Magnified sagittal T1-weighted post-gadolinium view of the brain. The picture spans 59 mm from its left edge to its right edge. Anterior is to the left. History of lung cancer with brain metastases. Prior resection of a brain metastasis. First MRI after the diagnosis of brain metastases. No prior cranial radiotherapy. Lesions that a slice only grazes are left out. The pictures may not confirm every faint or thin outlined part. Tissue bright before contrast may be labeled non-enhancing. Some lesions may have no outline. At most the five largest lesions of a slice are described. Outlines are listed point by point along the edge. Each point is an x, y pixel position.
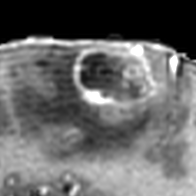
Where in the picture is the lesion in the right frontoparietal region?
Outline 93,44 150,54 164,79 161,99 145,108 82,102 72,62.
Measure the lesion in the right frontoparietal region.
About 28 × 22 mm.
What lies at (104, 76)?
A centrally non-enhancing metastasis in the right frontoparietal region measures 28 × 22 mm. It is ring-enhancing.